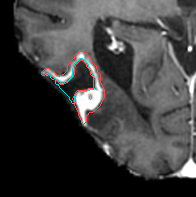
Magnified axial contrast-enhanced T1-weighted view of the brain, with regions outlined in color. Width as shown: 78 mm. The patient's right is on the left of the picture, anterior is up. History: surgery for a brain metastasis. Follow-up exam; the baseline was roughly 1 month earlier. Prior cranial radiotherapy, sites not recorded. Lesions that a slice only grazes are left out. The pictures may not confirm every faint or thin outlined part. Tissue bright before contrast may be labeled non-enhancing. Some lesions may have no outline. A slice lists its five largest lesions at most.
Red: tumor; cyan: surgical cavity.
{"cavity": "in the right cerebral hemisphere, 18 × 16 mm", "lesion 1": "enhancing tissue at the cavity margin in the right cerebral hemisphere, 29 mm long and up to 9 mm thick"}